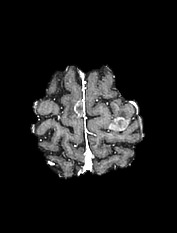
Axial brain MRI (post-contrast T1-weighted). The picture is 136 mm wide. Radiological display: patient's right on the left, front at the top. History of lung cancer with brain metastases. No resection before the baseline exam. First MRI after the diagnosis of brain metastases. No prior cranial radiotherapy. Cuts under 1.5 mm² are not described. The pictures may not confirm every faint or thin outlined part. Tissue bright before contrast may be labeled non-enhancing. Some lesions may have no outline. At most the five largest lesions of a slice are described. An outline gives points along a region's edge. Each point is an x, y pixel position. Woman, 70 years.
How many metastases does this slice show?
Two: 12 × 8 mm in the right frontoparietal region and 17 × 12 mm in the left frontoparietal region.
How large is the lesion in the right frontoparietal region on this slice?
About 12 × 8 mm.
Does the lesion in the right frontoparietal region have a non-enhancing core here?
Yes, a non-enhancing core is outlined in it.